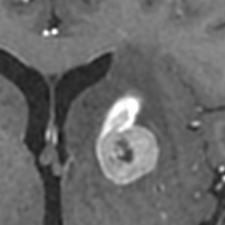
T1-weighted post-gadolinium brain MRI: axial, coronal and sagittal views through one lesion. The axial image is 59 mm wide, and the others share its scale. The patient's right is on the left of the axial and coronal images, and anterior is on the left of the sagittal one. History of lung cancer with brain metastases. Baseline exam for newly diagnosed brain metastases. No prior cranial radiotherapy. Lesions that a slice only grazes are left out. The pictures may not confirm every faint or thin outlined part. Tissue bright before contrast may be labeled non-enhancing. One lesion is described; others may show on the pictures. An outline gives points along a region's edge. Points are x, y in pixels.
Axial: 25 × 18 mm, outline 125,92 144,101 138,121 154,133 161,157 153,173 115,187 97,169 94,137 106,110.
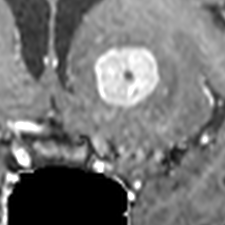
Coronal: 19 × 17 mm, outline 113,46 145,46 157,59 161,83 134,110 113,110 94,88 94,60.
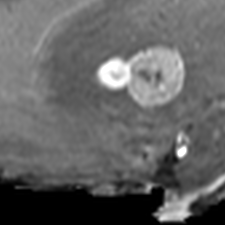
Sagittal: 24 × 16 mm, outline 150,47 177,50 186,61 186,82 170,103 142,109 125,89 101,87 95,76 107,58.
The images show an enhancing metastasis in the left deep gray matter. It measures 25 × 18 mm in the axial plane and 16 mm in total height, with a volume of 2.9 mL. The non-enhancing core makes up 5% of its volume.